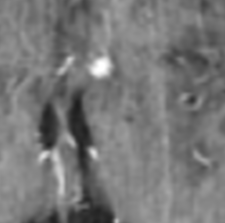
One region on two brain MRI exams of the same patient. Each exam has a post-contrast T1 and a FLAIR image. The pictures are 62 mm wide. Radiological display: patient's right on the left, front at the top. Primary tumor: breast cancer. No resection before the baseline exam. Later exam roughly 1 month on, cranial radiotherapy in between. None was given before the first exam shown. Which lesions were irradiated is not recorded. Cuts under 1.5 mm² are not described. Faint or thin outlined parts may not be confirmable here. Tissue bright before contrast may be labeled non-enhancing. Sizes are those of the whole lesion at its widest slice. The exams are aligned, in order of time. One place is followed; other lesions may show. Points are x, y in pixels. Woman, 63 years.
First exam: 8 × 8 mm, 0.21 mL, (100, 67).
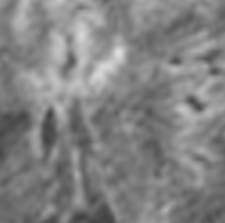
First exam, FLAIR: edema 14 × 7 mm at this level, 0.44 mL in all.
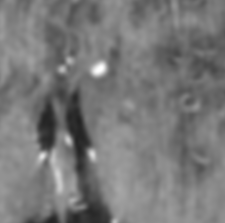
Second exam: 7 × 5 mm, 0.10 mL, (99, 69).
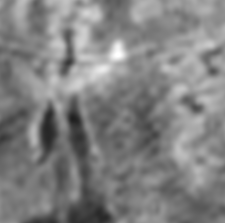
Second exam, FLAIR: edema 16 × 8 mm at this level, 0.75 mL in all.
Findings: A lesion in the left cerebral hemisphere is followed. On the second exam, it measures 7 mm against 8 mm before (volume 0.21 to 0.10 mL).